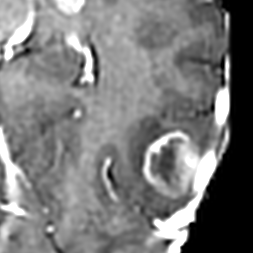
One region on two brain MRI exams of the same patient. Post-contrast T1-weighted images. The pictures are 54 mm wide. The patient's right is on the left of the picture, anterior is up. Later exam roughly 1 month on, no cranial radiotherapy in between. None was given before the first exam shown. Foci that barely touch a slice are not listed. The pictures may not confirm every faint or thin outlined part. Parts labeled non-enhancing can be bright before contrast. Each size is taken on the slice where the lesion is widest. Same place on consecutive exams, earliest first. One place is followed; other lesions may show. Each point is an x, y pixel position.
First exam: 16 × 12 mm, 1.2 mL, (170, 163).
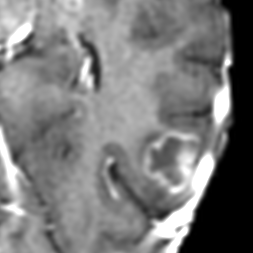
Second exam: 15 × 13 mm, 1.0 mL, (168, 160).
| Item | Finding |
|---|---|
| Lesion | metastasis in the left temporal lobe |
| Second exam | is about the same size (16 and 15 mm) |